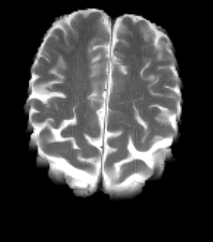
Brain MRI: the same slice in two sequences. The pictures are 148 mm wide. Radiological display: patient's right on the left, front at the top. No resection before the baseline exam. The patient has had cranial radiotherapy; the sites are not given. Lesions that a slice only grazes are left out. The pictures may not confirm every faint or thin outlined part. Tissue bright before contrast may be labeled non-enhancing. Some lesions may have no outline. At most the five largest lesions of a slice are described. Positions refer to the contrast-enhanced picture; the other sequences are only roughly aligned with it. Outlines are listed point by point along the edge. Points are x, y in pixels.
T2-weighted image.
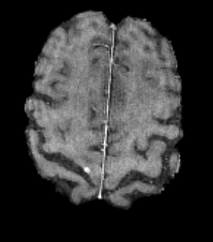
T1-weighted post-gadolinium image.
Findings: In the right frontoparietal region there is an enhancing lesion, 7 × 5 mm. Surrounding edema measures 15 × 10 mm on this slice. Position: outline (83, 167) (89, 167) (89, 168) (91, 169) (91, 173) (89, 174) (85, 173) (85, 171) (83, 170).
Impression: Enhancing lesion in the right frontoparietal region.